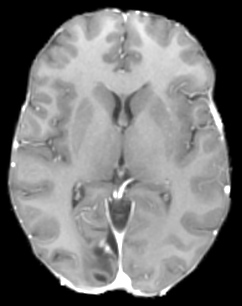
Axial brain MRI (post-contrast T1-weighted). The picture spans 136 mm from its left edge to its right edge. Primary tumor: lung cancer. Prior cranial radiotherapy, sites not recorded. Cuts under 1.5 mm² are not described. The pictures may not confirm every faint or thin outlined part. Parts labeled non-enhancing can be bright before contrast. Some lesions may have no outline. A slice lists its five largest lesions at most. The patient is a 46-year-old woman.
A resection cavity of 15 × 7 mm lies in the paramedian parieto-occipital region. Enhancement along the surgical cavity, 8 × 4 mm, lies in the right occipital lobe.